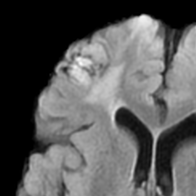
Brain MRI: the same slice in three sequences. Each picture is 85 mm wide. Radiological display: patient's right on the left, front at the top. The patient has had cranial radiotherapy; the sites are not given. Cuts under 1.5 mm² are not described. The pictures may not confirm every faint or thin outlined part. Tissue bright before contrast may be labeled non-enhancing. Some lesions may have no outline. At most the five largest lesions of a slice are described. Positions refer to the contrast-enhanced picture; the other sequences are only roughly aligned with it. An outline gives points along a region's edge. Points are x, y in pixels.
T2 FLAIR image.
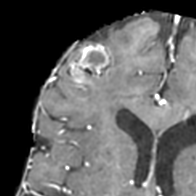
T1-weighted post-gadolinium image.
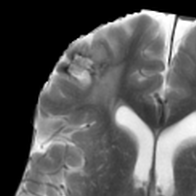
T2-weighted image.
- There is an enhancing mass in the right frontal lobe, measuring 21 × 16 mm. It enhances as a rim around a non-enhancing center. Edema of 22 × 17 mm is outlined next to it on this slice. In the picture: outline 90,43 101,43 106,50 110,49 112,67 92,85 81,86 74,82 70,63 78,58 82,46.